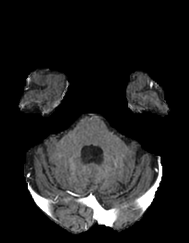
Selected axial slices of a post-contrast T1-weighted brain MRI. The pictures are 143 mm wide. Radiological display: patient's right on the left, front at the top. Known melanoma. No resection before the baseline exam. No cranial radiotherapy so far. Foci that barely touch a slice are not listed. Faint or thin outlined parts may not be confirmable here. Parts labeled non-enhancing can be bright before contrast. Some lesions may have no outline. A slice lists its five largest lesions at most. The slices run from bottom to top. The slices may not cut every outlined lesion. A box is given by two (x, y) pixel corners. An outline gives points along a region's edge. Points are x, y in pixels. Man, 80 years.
Slice 1: No metastasis is outlined at this level.
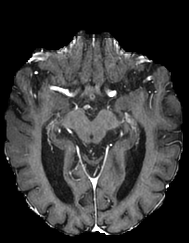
Slice 2: No metastasis recorded here.
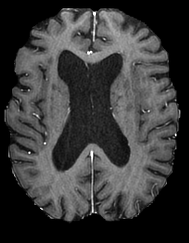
Slice 3: No metastasis recorded here.
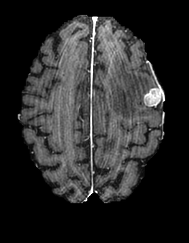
Slice 4: Thin, surface-based enhancing metastasis over the left frontal region, 47 mm from end to end in two parts, parts at (152, 99) and (164, 112).
One metastasis of 47 × 17 mm (3.5 mL) lies over the left frontal region.